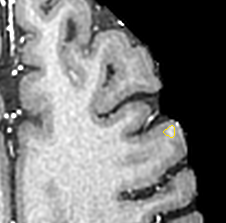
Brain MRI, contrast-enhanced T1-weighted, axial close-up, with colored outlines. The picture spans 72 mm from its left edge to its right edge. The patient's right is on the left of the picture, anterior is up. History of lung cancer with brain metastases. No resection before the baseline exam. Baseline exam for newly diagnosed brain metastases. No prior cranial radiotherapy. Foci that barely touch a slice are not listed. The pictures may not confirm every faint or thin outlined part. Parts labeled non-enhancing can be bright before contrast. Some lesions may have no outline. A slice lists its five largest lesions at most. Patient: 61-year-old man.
Yellow: tumor.
{"lesion 1": "enhancing lesion in the left frontal lobe, 4 mm"}